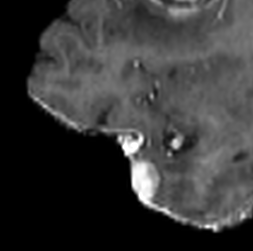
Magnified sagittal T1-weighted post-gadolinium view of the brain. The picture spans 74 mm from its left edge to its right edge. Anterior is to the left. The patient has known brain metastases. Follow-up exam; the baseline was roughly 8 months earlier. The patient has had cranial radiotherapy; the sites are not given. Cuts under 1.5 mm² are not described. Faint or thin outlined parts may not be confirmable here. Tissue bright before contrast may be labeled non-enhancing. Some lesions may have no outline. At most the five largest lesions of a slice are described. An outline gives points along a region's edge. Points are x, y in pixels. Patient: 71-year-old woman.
There is a plaque-like enhancing deposit over the left frontotemporal region, measuring 24 mm from end to end in two parts. Location in the picture: parts at outline 139,137 144,138 144,145 137,151 135,156 126,156 122,145 131,145 135,143 and outline 134,160 156,164 161,174 161,185 152,200 169,213 150,209 139,201 131,184 131,164. In the left frontal lobe there is an enhancing lesion, 21 × 6 mm in the part shown. Location in the picture: outline 149,0 220,0 210,9 200,10 196,16 183,19 172,18 165,9 159,9.